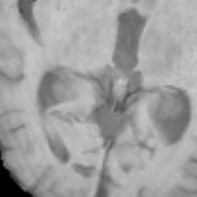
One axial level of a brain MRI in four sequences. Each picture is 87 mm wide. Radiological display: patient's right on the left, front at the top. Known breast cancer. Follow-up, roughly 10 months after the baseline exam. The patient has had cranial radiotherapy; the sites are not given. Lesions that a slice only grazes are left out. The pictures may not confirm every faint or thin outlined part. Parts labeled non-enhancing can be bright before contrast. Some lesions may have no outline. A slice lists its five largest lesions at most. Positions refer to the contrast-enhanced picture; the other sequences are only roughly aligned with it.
Pre-contrast T1-weighted image.
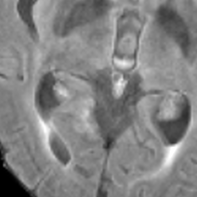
T2 FLAIR image.
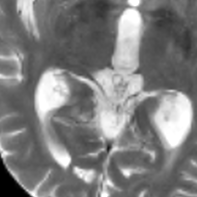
T2-weighted image.
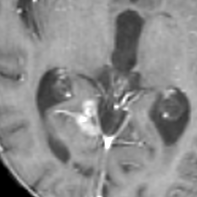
T1-weighted post-gadolinium image.
Findings: There is a metastatic lesion in the right parieto-occipital region, measuring 17 × 11 mm. T2/FLAIR-bright signal of 8 × 6 mm, in keeping with edema, is outlined beside it.
Impression: Metastatic lesion in the right parieto-occipital region.